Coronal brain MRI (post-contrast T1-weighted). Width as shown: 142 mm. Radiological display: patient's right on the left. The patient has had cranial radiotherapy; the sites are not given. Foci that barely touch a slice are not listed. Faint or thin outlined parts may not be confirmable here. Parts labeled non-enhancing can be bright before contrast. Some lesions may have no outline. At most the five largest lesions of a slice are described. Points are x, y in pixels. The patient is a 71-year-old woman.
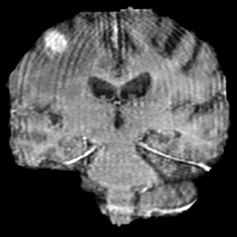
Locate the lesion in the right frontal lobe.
(55, 43).
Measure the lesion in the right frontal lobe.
About 17 × 16 mm.
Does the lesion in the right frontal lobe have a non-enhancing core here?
No non-enhancing core is outlined in it.